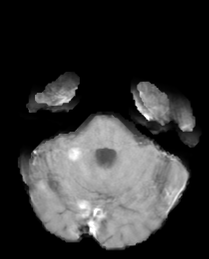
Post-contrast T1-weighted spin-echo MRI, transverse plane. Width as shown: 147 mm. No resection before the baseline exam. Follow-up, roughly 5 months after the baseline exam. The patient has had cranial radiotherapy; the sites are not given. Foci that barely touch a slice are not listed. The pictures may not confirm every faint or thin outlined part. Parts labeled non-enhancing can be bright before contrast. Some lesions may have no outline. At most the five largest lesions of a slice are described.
Two metastases lie at this level. In the right cerebellar hemisphere there is a metastatic lesion, 10 × 9 mm. An enhancing metastasis near the tentorium on the right measures 10 × 8 mm.